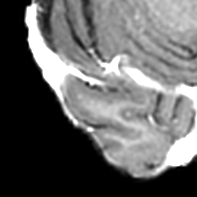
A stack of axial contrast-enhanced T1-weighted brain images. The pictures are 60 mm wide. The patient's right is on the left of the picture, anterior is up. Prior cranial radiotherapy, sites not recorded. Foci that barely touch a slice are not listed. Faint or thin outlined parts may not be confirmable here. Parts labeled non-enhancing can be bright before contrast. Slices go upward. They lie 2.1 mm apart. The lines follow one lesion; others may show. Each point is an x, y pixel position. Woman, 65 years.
Slice 1: the lesion has no outline here.
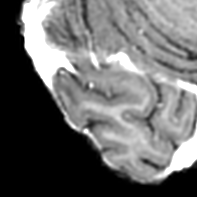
Slice 2: 2 mm, faint, (63, 95).
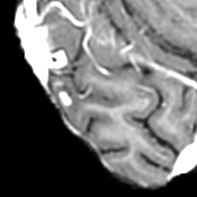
Slice 3: 6 × 5 mm, (64, 98).
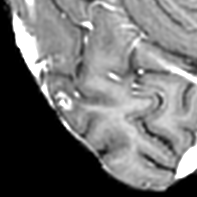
Slice 4: 7 × 5 mm, (66, 103).
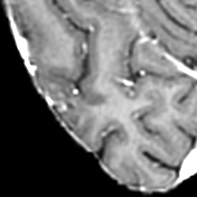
Slice 5: 6 × 4 mm, (70, 104).
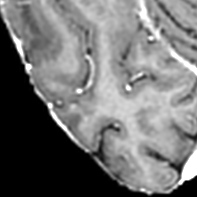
Slice 6: 3 mm, (72, 106).
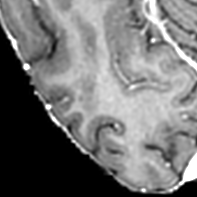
Slice 7: the lesion has no outline here.
The images show an enhancing metastasis near the tentorium on the right. Overall size: 7 × 5 mm axially, 10 mm craniocaudally; volume 0.12 mL.